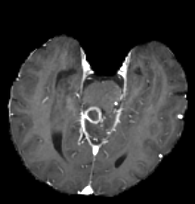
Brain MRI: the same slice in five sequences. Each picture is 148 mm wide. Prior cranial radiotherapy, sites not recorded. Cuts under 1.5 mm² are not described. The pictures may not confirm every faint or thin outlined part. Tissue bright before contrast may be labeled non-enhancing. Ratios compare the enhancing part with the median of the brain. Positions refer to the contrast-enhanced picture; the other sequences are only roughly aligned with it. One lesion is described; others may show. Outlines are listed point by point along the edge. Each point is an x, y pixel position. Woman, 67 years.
Post-contrast T1-weighted image.
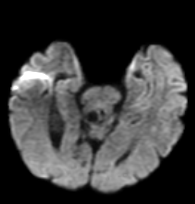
Diffusion-weighted image.
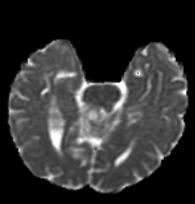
ADC map.
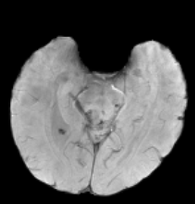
Susceptibility-weighted image.
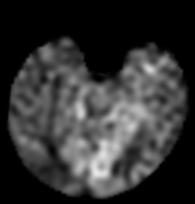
Arterial spin labeling perfusion image.
Findings: An enhancing lesion in the right posterior fossa measures 17 × 14 mm. It has a non-enhancing center. Location in the picture: outline 90,106 97,106 98,108 100,108 100,110 102,111 103,123 91,124 87,120 84,120 84,111. The ADC of the enhancing part is about 1.5 times that of brain. There is no marked susceptibility signal loss in it. The ASL signal of the enhancing part is about 1.1 times that of brain.